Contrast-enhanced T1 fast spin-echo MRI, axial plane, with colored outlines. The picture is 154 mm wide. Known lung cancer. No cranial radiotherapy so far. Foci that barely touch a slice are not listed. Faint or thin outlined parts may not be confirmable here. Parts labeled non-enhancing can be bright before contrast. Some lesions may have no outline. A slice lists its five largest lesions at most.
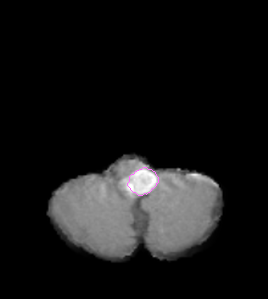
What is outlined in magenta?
A metastasis in the posterior fossa, near the midline measures 18 × 15 mm.